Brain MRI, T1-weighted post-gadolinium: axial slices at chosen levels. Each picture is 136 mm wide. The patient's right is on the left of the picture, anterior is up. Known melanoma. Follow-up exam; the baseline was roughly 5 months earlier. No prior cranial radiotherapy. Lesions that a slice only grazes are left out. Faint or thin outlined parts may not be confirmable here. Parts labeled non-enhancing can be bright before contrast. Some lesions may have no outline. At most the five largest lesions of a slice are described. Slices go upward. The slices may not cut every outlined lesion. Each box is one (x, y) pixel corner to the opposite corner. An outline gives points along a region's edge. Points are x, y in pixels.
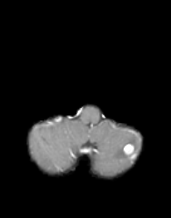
Slice 1: Enhancing metastasis in the left cerebellar hemisphere, 14 × 10 mm.
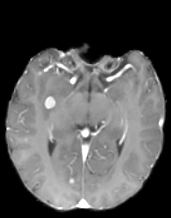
Slice 2: Faint lesion in the right temporal lobe, 4 mm, box (38, 71) to (43, 76); enhancing lesion in the right cerebral hemisphere, 11 × 9 mm; enhancing lesion in the right parieto-occipital region, 6 × 6 mm; poorly enhancing lesion in the right parieto-occipital region, 3 mm, box (70, 161) to (73, 164).
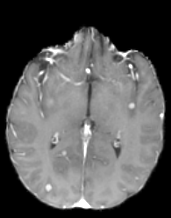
Slice 3: Enhancing lesion in the right parieto-occipital region, 7 × 5 mm; lesion in the right cerebral hemisphere, 3 mm, box (50, 100) to (52, 103); enhancing lesion in the right parietal lobe, 5 × 4 mm; metastasis in the left subinsular region, 6 × 5 mm; faint lesion in the left temporo-insular region, 3 mm, box (142, 72) to (145, 75).
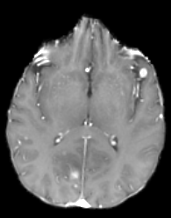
Slice 4: Lesion in the right temporal lobe, 4 mm, box (24, 137) to (28, 140); metastasis in the right parieto-occipital region, 9 × 8 mm; enhancing metastasis in the paramedian parieto-occipital region, 4 mm; enhancing lesion in the left temporo-insular region, 9 × 8 mm.
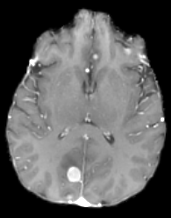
Slice 5: Poorly enhancing lesion in the right parieto-occipital region, 2 mm, box (28, 187) to (30, 189); metastasis in the right parieto-occipital region, 6 × 4 mm; enhancing lesion in the right parieto-occipital region, 14 × 14 mm; enhancing lesion in the paramedian frontal region, 5 × 5 mm; enhancing nodule in the left frontal lobe, 7 × 6 mm.
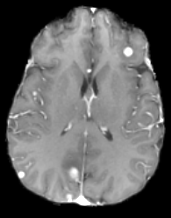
Slice 6: Enhancing lesion in the right parietal lobe, 8 × 6 mm; enhancing nodule in the right fronto-insular region, 5 mm; enhancing metastasis in the right parieto-occipital region, 6 × 5 mm; enhancing lesion in the right parieto-occipital region, 12 × 9 mm; metastasis in the left frontal lobe, 9 × 8 mm (six outlined lesions in all).
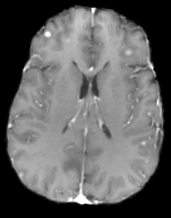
Slice 7: Metastasis in the right frontal lobe, 7 × 6 mm; faint lesion in the right cerebral hemisphere, 3 mm, box (49, 79) to (52, 82); enhancing metastasis in the left frontal lobe, 6 × 5 mm; poorly enhancing lesion in the left parietal lobe, 6 × 5 mm, box (140, 140) to (147, 146); lesion in the left parietal lobe, 4 mm, box (148, 111) to (151, 116) (eight outlined lesions in all).
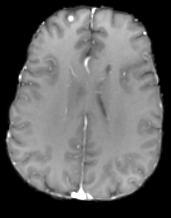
Slice 8: Enhancing nodule in the right frontal lobe, 7 × 6 mm.
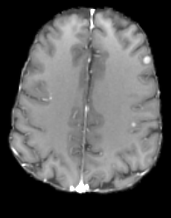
Slice 9: Enhancing nodule in the left frontoparietal region, 4 mm; enhancing nodule in the left frontal lobe, 8 × 7 mm.
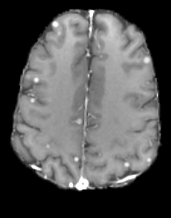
Slice 10: Enhancing nodule in the right frontal lobe, 5 × 5 mm; enhancing nodule in the right frontal lobe, 6 × 6 mm; metastasis in the right frontal lobe, 7 × 6 mm; enhancing nodule near the midline, 6 × 6 mm; enhancing nodule in the left frontal lobe, 7 × 6 mm (ten outlined lesions in all).
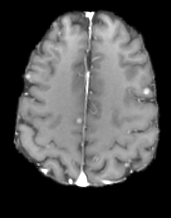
Slice 11: Enhancing lesion in the right frontal lobe, 5 × 4 mm; enhancing nodule in the right frontal lobe, 2 mm; enhancing nodule near the midline, 6 × 5 mm; metastasis in the left parietal lobe, 3 mm; metastasis in the left frontal lobe, 7 × 6 mm (six outlined lesions in all).
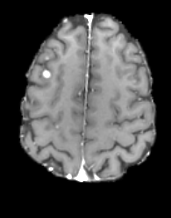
Slice 12: Enhancing nodule in the right frontal lobe, 8 × 7 mm; metastasis in the right frontal lobe, 2 mm; poorly enhancing lesion in the right frontoparietal region, 3 mm, box (55, 125) to (59, 128); enhancing metastasis in the right frontal region, 5 mm; faint lesion in the paramedian frontal region, 3 mm, box (92, 55) to (94, 58).
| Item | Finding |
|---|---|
| Metastases on these slices | 43 |
| Largest by volume | 14 × 14 mm in the right parieto-occipital region |